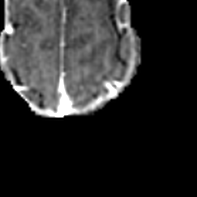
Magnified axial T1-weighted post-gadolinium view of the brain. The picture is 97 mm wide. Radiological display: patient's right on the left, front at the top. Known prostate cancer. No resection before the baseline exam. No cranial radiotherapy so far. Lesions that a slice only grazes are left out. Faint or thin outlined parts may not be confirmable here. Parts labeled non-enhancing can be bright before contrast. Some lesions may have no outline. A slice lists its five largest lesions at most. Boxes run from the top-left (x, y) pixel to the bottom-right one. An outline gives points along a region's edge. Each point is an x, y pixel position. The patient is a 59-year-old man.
A plaque-like enhancing deposit over the right frontoparietal region measures 42 mm from end to end in two parts in the part shown. Location in the picture: parts at outline 0,48 3,49 2,54 0,54 and outline 31,103 39,106 41,109 49,109 51,111 51,117 46,118 44,115 37,115 31,110. An enhancing lesion at the surface of the right frontal lobe measures 3 mm in the part shown. Position: box (0, 34) to (3, 39). A thin, surface-based enhancing metastasis, 6 × 3 mm in the part shown, lies over the right frontal region. Position: outline 4,0 7,0 8,4 7,11 4,11. A sheet-like enhancing lesion over the left parieto-occipital region measures 20 mm long and up to 5 mm thick. In the picture: outline 108,91 112,91 115,94 115,99 108,101 106,105 99,106 86,114 78,114 80,106 85,106 92,102 94,99 93,95 106,95. A sheet-like enhancing lesion over the left frontoparietal region measures 29 mm long and up to 6 mm thick. Position: outline 134,32 141,40 141,62 135,68 136,75 132,78 129,85 122,89 120,82 129,66 130,53 132,51 132,40 130,35.